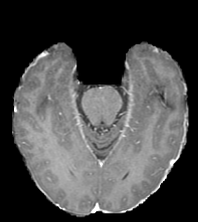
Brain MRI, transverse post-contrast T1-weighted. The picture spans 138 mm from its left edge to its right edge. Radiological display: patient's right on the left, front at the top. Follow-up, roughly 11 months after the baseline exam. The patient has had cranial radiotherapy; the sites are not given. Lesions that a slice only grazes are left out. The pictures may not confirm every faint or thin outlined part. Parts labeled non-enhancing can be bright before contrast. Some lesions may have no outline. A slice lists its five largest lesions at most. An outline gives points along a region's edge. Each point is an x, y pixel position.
- Two lesions are outlined on this slice.
- A sheet-like enhancing lesion, 39 mm from end to end in two parts, lies over the right cerebral hemisphere. In the picture: parts at outline 29,172 31,173 31,176 29,175 and (37, 184).
- A sheet-like enhancing lesion, 88 mm from end to end in three parts, lies over the left cerebral hemisphere. In the picture: parts at (182, 145) and outline 183,115 187,116 187,121 184,121 and outline 188,122 187,133 185,133 183,130 183,123.